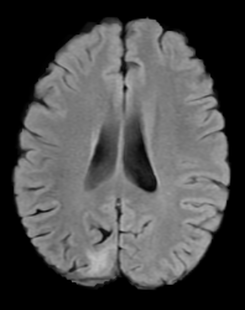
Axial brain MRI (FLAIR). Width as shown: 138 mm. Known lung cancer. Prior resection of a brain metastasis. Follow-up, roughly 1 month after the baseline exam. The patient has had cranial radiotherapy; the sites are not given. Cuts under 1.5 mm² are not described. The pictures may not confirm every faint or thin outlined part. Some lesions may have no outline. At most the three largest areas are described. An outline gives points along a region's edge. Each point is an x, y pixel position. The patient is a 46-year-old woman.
Findings: Edema of 21 × 18 mm is seen at this level, with no outlined lesion in it. Extent of the bright signal: outline 108,244 113,246 110,252 110,274 104,276 89,275 87,250 99,250.